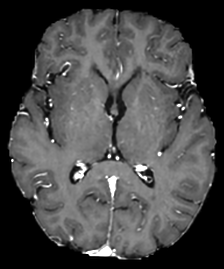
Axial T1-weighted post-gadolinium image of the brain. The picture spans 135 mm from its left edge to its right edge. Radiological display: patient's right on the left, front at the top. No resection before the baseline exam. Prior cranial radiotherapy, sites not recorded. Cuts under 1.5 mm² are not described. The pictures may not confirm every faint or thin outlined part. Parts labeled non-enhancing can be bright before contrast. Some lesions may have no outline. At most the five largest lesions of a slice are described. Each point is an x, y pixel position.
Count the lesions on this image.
One: 5 mm in the right parieto-occipital region.
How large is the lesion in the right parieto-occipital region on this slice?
About 5 mm.
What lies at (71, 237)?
An enhancing nodule, 5 mm, lies in the right parieto-occipital region.